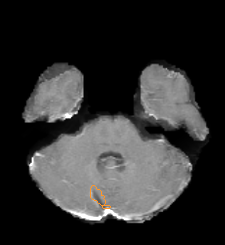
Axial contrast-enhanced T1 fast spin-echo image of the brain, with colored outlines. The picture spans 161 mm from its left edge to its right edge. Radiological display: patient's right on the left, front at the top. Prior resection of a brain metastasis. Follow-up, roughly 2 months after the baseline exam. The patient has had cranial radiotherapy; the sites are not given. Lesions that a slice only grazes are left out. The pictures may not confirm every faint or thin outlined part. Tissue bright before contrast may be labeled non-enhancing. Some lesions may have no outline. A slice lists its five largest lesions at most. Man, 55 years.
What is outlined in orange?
A resection cavity of 16 × 8 mm lies in the right posterior fossa.